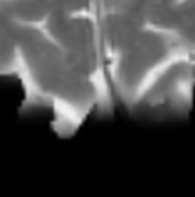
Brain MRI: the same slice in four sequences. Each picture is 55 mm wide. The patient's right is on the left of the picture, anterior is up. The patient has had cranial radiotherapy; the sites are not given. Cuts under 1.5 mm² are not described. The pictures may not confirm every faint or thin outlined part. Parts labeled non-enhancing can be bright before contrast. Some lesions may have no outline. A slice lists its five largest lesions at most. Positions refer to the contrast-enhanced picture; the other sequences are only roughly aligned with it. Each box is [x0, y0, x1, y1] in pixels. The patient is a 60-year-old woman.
T2-weighted image.
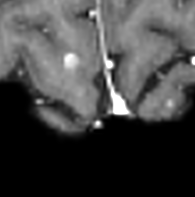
Post-contrast T1-weighted image.
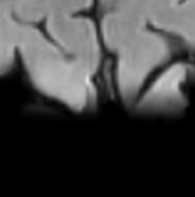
T2 FLAIR image.
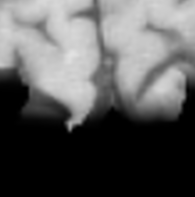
Pre-contrast T1-weighted image.
- There is an enhancing lesion in the right frontoparietal region, measuring 6 × 5 mm. Location in the picture: box [64, 51, 79, 72].
- There is an enhancing metastasis in the left frontoparietal region, measuring 2 mm. Position: box [168, 99, 174, 106].